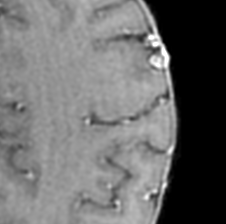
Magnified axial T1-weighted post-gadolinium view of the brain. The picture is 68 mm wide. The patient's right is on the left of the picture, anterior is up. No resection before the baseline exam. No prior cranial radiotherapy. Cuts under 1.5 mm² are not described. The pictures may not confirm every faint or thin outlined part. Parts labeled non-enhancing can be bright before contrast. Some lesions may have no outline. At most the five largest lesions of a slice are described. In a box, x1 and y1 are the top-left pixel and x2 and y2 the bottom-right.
- Near the midline there is a poorly enhancing lesion, 3 mm. Position: box x1=9 y1=82 x2=16 y2=90.
- An enhancing nodule, 4 mm, lies in the left frontal lobe. Location in the picture: box x1=151 y1=55 x2=160 y2=68.